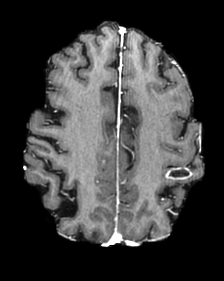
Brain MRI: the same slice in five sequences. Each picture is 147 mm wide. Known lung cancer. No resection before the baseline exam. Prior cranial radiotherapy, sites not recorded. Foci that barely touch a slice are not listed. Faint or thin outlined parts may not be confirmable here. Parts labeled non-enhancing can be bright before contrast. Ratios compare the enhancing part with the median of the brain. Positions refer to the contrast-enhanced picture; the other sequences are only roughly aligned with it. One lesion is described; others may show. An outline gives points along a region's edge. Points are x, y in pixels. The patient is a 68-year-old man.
Post-contrast T1-weighted image.
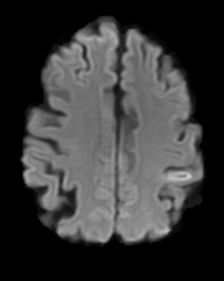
Diffusion-weighted image.
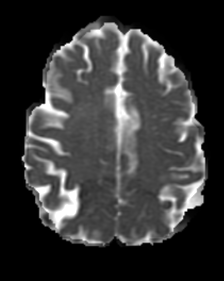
ADC map.
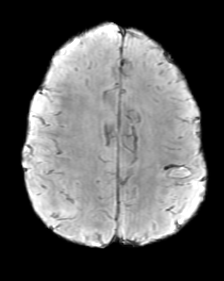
Susceptibility-weighted image.
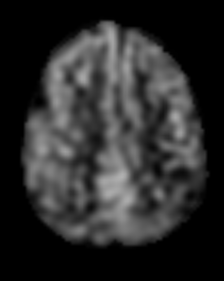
ASL perfusion image.
{"lesion": "metastatic lesion in the left frontoparietal region, 19 × 10 mm, rim-enhancing; outline 179,166 189,168 193,172 193,176 190,179 179,180 177,182 166,179 166,172 169,168 178,168", "ADC": "ratio 1.1", "susceptibility": "no marked signal loss", "perfusion": "ratio 0.3"}